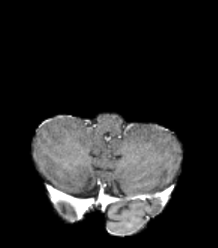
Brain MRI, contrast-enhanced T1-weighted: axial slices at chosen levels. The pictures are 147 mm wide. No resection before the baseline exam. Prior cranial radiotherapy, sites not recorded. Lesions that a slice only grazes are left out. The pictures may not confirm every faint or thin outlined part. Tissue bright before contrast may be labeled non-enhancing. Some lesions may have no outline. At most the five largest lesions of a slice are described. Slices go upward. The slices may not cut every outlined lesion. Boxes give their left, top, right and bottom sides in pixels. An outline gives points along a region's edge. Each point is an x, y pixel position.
Slice 1: No lesion marked on this slice.
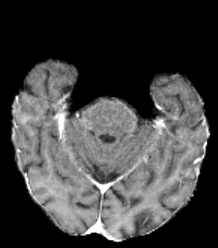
Slice 2: Enhancing nodule in the left temporal lobe, 4 mm, box left=174, top=115, right=177, bottom=120.
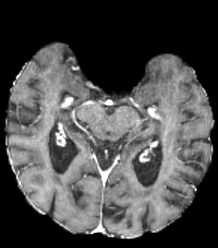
Slice 3: No metastasis is outlined at this level.
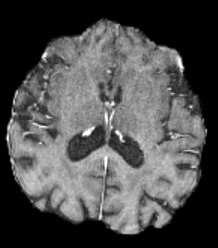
Slice 4: No metastasis recorded here.
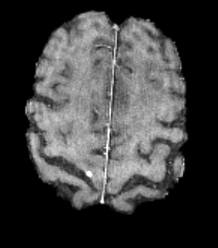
Slice 5: Enhancing nodule in the right frontoparietal region, 6 × 5 mm, outline (85, 171) (91, 171) (91, 172) (93, 173) (93, 177) (90, 178) (89, 177) (87, 177) (87, 175) (85, 174).
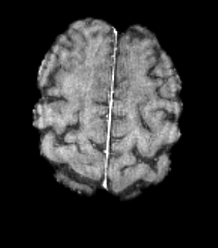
Slice 6: No metastasis recorded here.
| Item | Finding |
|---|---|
| Metastases | 2, total 0.07 mL |
| Largest by volume | 6 × 5 mm in the right frontoparietal region |